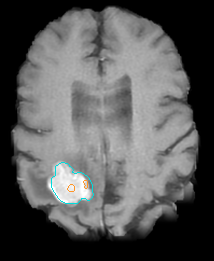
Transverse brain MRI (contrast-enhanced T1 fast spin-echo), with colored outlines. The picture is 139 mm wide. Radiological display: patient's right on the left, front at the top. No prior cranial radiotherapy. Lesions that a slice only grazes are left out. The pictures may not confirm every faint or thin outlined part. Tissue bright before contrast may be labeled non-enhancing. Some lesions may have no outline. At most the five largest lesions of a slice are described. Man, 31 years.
Cyan: tumor; orange: non-enhancing core.
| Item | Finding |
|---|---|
| Lesion 1 | enhancing metastasis in the right frontoparietal region, 31 × 23 mm, small non-enhancing parts |